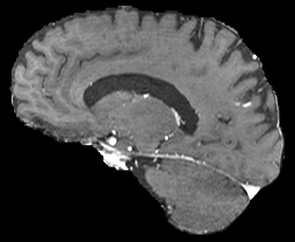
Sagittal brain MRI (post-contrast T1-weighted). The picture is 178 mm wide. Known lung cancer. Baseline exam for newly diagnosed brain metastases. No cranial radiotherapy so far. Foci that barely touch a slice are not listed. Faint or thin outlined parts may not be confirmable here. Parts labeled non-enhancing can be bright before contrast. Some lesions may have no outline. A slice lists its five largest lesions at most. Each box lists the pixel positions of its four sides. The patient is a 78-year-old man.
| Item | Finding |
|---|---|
| Lesion 1 | metastatic lesion in the right parieto-occipital region, 11 × 5 mm in two parts; parts at box left=234, top=102, right=241, bottom=107 and box left=242, top=101, right=252, bottom=108 |